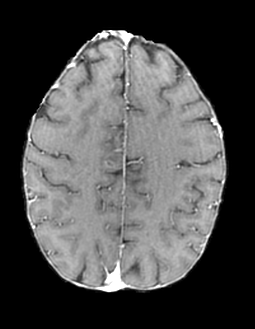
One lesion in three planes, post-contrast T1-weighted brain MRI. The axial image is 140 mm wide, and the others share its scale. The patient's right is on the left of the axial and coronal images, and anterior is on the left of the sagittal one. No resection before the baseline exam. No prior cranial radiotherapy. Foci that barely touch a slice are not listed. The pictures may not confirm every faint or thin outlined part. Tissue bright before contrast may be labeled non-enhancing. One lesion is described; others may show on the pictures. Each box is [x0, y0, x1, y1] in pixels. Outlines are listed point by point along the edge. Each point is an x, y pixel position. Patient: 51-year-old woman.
Axial: 7 × 4 mm, faint, outline 105,160 111,160 116,166 114,168 108,168 104,164.
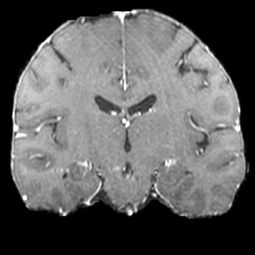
Coronal: 6 × 4 mm, faint, outline 105,68 113,69 114,75 105,74.
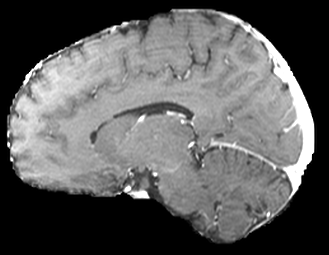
Sagittal: 5 mm, faint, box [160, 69, 168, 75].
There is a metastasis in the right cerebral hemisphere. It measures 7 × 4 mm in the axial plane and 4 mm in total height, with a volume of 0.04 mL.